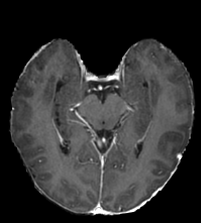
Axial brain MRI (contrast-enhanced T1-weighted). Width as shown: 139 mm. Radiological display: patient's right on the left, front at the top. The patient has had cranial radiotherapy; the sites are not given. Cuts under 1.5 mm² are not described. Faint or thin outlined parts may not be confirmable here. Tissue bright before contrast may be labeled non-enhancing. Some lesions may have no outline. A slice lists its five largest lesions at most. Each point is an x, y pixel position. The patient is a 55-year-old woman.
- Three metastases lie at this level.
- A plaque-like enhancing deposit over the right frontotemporal region measures 33 mm long and up to 3 mm thick. Location in the picture: (36, 54).
- A thin, surface-based enhancing metastasis over the right parieto-occipital region measures 43 mm from end to end in two parts. It is faint on this slice. In the picture: parts at (30, 175) and (37, 186).
- Over the left cerebral hemisphere there is a thin, surface-based enhancing metastasis, 62 mm long and up to 3 mm thick. Position: (138, 206).